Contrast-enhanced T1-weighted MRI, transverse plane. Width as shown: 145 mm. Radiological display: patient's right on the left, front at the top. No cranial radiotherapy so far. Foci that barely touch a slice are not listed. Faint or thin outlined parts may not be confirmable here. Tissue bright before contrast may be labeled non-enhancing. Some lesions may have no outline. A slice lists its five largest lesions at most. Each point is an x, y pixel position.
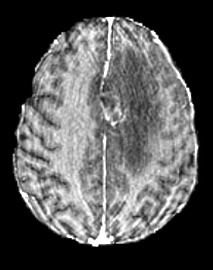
- A resection cavity of 24 × 12 mm lies in the left cerebral hemisphere. Position: (115, 111).
- Enhancing tissue at the cavity margin, 21 × 17 mm in three parts, lies near the midline. Location in the picture: parts at (105, 109) and (120, 101) and (125, 109).
- In the paramedian frontal region there is enhancement along the surgical cavity, 3 mm. In the picture: (104, 93).